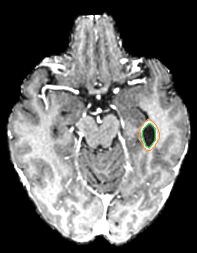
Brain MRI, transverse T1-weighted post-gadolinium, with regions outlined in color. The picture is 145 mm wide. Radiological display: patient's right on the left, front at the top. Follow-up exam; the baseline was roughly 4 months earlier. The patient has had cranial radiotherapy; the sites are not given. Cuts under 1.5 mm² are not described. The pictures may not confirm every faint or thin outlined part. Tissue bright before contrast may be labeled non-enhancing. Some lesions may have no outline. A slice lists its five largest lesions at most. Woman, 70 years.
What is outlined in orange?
In the left temporal lobe there is a centrally non-enhancing metastasis, 22 × 14 mm. It enhances as a rim around a non-enhancing center.
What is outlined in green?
The non-enhancing core, 17 × 10 mm.